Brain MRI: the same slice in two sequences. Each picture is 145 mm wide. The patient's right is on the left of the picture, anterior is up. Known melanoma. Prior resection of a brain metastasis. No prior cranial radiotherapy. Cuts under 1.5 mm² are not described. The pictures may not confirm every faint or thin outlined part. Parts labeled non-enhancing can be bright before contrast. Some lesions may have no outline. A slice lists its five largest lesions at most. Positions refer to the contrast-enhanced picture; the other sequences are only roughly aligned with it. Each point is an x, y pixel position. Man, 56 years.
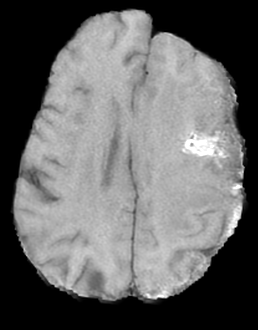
Unenhanced T1-weighted image.
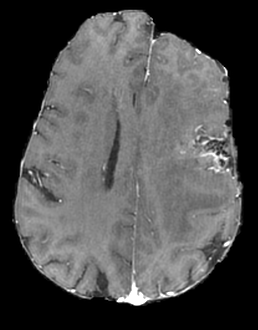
Post-contrast T1-weighted image.
There is a surgical cavity in the left frontal lobe, 31 × 21 mm on this slice. Position: (197, 143). In the left frontal lobe there is enhancement along the surgical cavity, 15 × 6 mm in two parts. In the picture: parts at (214, 155) and (221, 156). An enhancing metastasis, 2 mm, lies in the left parietal lobe. Location in the picture: (200, 269). There is enhancing tissue at the cavity margin in the left frontal lobe, measuring 8 × 2 mm in two parts. Location in the picture: parts at (209, 137) and (221, 138).